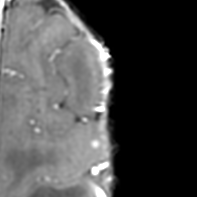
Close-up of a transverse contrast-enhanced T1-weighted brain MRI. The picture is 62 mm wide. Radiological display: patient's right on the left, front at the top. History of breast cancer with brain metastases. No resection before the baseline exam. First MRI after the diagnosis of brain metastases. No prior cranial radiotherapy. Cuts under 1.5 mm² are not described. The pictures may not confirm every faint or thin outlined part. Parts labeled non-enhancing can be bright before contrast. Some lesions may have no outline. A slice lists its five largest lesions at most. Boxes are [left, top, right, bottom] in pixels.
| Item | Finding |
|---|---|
| Lesion 1 | enhancing metastasis in the left frontal lobe, 4 mm; box [89, 140, 100, 149] |